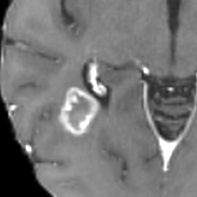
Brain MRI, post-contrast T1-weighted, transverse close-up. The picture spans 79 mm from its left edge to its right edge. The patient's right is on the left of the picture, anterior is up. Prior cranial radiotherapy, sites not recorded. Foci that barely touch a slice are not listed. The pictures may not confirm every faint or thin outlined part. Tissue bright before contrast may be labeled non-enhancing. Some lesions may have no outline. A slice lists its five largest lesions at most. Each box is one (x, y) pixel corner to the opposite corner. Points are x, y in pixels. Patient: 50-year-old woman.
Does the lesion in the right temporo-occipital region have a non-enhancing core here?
Yes, a non-enhancing core is outlined in it.
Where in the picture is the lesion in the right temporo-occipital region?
Box (57, 85) to (98, 135).
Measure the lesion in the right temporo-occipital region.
About 20 × 17 mm.